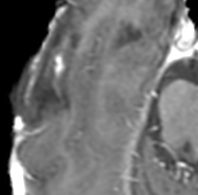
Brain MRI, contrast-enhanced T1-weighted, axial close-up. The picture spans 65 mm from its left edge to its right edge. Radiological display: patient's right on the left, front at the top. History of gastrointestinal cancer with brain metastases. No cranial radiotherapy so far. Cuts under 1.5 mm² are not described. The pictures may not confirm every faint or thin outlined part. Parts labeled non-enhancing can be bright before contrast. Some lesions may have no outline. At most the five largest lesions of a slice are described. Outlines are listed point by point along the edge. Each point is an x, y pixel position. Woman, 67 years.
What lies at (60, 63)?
There is enhancing tissue at the cavity margin in the right temporal lobe, measuring 9 × 5 mm.
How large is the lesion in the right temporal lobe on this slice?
About 9 × 5 mm.
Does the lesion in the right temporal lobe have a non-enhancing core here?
No non-enhancing core is outlined in it.